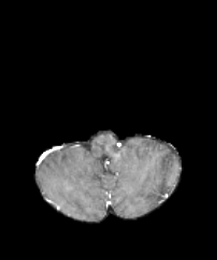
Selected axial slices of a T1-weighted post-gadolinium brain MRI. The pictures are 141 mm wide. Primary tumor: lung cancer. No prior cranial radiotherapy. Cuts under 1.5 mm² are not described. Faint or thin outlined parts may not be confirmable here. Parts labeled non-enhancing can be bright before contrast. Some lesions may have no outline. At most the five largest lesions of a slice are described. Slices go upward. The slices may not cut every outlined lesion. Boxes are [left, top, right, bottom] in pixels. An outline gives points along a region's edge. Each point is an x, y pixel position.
Slice 1: No metastasis recorded here.
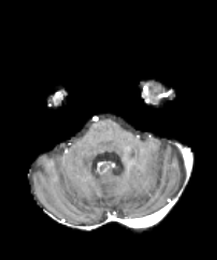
Slice 2: Enhancing metastasis in the cerebellum near the midline, 10 × 9 mm.
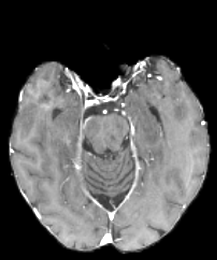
Slice 3: No metastasis recorded here.
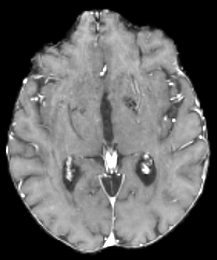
Slice 4: No metastasis recorded here.
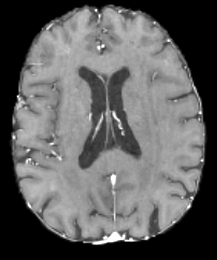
Slice 5: No metastasis recorded here.
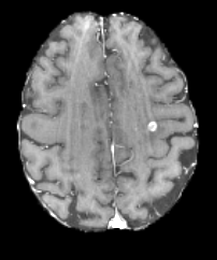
Slice 6: Enhancing metastasis in the left frontal lobe, 8 × 7 mm.
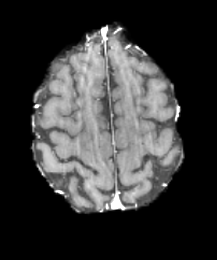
Slice 7: Lesion in the right frontoparietal region, 2 mm, box [90, 163, 92, 165].
Findings: Number of metastases: three; total tumor volume 0.46 mL. The largest by volume lies in the cerebellum near the midline and measures 10 × 9 mm.
Impression: Multiple brain metastases.